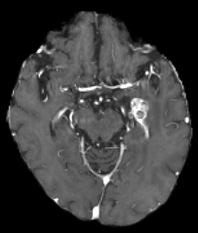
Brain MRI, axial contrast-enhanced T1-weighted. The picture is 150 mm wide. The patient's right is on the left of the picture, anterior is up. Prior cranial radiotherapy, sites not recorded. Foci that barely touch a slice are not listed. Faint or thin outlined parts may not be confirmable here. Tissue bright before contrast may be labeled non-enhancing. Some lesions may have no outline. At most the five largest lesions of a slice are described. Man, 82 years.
{"lesion 1": "enhancing mass in the left cerebral hemisphere, 21 × 16 mm, non-enhancing center"}